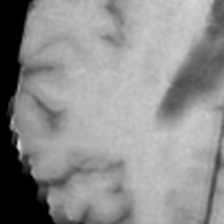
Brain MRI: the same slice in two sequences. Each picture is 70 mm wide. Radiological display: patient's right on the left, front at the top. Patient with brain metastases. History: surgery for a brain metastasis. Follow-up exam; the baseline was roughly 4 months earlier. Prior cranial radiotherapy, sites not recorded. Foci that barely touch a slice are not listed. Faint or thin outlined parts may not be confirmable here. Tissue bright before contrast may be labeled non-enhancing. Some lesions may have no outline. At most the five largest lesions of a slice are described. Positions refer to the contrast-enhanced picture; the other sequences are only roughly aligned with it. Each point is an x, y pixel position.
Pre-contrast T1-weighted image.
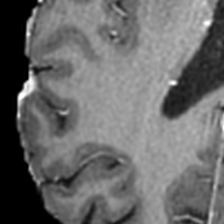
Post-contrast T1-weighted image.
A thin, surface-based enhancing metastasis over the right parietal region measures 15 mm long and up to 4 mm thick. Location in the picture: (31, 84).